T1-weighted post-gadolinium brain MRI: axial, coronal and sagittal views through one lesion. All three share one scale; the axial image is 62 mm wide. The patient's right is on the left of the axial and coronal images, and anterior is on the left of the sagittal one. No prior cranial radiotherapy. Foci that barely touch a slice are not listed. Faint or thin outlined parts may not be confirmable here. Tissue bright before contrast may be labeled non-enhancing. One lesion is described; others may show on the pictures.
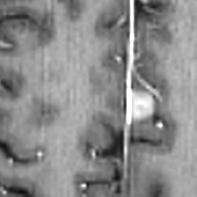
Axial: 12 × 10 mm.
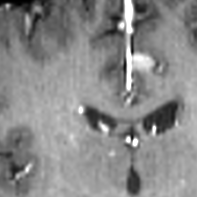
Coronal: 8 × 7 mm.
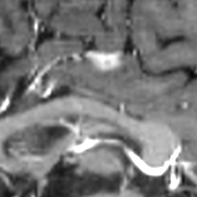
Sagittal: 12 × 8 mm.
There is a metastasis near the midline. It measures 12 × 10 mm in the axial plane and 8 mm in total height, with a volume of 0.35 mL.